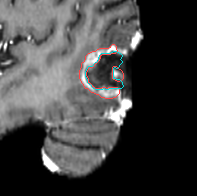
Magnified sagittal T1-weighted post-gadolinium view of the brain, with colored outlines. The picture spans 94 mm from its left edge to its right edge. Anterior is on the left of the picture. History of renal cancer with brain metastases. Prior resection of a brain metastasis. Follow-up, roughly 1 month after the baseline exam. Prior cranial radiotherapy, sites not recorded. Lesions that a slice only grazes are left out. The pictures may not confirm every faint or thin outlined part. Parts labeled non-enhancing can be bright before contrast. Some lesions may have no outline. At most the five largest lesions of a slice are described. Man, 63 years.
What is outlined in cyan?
A resection cavity of 21 × 19 mm lies in the right cerebral hemisphere.
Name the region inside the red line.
Enhancement along the surgical cavity, 26 × 21 mm in two parts, lies in the right cerebral hemisphere.